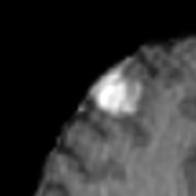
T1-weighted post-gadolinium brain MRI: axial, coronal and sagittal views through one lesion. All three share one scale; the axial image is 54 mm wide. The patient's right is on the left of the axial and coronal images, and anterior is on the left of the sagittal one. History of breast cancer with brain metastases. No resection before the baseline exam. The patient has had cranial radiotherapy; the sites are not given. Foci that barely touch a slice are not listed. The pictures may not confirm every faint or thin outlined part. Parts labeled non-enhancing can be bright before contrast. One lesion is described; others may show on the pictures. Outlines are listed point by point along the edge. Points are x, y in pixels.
Axial: 14 × 14 mm, outline 110,70 119,70 123,75 135,78 144,87 139,96 136,116 115,119 96,108 93,87.
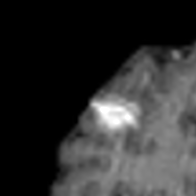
Coronal: 14 × 12 mm, outline 105,93 120,93 131,103 138,105 138,129 129,129 125,134 103,132 96,123 93,105.
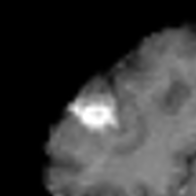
Sagittal: 15 × 13 mm, outline 79,93 110,93 119,107 119,127 110,134 89,134 70,114.
- The images show a metastasis in the right frontal lobe.
- It measures 14 × 14 mm in the axial plane and 13 mm in total height, with a volume of 1.0 mL.